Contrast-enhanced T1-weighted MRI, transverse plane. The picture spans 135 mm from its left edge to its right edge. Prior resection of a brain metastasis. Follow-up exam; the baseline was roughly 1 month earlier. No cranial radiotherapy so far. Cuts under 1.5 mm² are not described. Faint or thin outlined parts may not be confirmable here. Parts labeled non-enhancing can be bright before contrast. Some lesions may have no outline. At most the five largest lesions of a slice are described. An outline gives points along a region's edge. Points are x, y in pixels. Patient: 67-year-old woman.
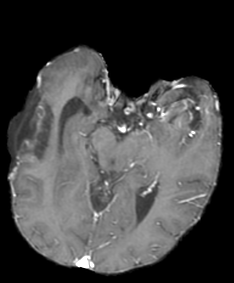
Findings: A resection cavity of 33 × 15 mm lies in the right temporal lobe. Position: outline 45,103 51,106 54,118 51,121 52,129 49,139 49,146 46,149 42,159 38,160 37,157 31,152 24,153 23,145 26,144 29,149 31,149 36,145 37,134 42,130 40,129 40,124 42,123 42,120 46,114 46,112 43,108.
Impression: Surgical cavity.